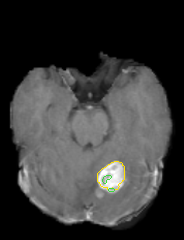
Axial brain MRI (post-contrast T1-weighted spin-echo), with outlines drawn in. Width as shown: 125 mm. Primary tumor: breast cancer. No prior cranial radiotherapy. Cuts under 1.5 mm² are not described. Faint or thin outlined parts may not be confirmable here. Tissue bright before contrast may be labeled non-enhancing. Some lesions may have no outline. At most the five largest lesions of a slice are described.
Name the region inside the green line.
The non-enhancing core, 6 × 4 mm.
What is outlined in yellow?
An enhancing metastasis, 21 × 17 mm, lies in the left cerebellar hemisphere. It is partly non-enhancing.